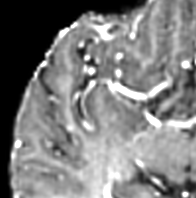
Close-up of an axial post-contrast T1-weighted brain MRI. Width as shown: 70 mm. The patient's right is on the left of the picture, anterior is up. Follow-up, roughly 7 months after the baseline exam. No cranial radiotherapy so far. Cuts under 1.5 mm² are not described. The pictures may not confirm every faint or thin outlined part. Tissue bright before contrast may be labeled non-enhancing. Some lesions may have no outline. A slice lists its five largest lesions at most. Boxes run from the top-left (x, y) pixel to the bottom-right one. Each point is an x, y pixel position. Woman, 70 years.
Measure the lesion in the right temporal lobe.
About 3 mm.
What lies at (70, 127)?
There is an enhancing lesion in the right temporal lobe, measuring 3 mm.